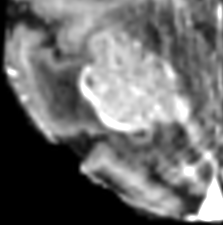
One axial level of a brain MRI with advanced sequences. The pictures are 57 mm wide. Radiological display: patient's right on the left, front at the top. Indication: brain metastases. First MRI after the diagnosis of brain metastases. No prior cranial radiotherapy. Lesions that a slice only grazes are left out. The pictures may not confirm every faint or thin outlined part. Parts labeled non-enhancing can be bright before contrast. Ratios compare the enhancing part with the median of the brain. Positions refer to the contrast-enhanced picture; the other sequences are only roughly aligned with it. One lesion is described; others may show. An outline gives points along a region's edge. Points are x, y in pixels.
Post-contrast T1-weighted image.
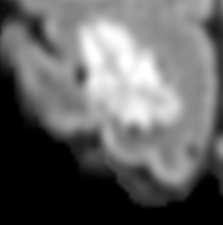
Diffusion-weighted image.
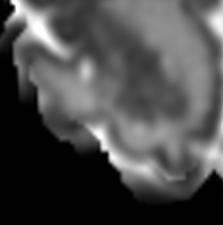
ADC map.
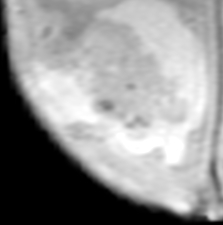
Susceptibility-weighted image.
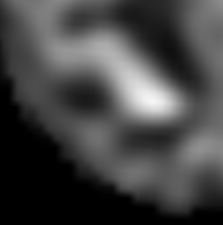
ASL perfusion image.
- In the right frontoparietal region there is an enhancing mass, 33 × 24 mm. A small part of it does not enhance. In the picture: outline (102, 29) (124, 29) (174, 65) (191, 101) (189, 123) (171, 123) (150, 141) (135, 142) (98, 122) (79, 95) (76, 77) (89, 58) (90, 38).
- The ADC of the enhancing part is about 1.0 times that of brain.
- There is no marked susceptibility signal loss in it.
- The ASL signal of the enhancing part is about 1.4 times that of brain.